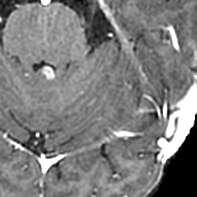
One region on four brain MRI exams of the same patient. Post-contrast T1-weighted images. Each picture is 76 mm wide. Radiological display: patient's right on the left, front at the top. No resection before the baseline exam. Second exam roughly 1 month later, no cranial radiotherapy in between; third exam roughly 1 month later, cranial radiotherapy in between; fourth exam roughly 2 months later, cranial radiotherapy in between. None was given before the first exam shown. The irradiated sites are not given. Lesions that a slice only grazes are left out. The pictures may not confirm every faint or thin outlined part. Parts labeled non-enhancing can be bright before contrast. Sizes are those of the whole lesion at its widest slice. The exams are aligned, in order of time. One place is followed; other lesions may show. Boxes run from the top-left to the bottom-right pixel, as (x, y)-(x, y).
First exam: 7 × 5 mm, 0.10 mL, box (41, 65)-(56, 80).
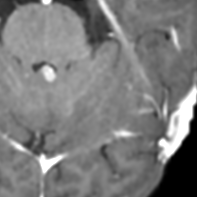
Second exam: 8 × 6 mm, 0.14 mL, box (39, 63)-(57, 82).
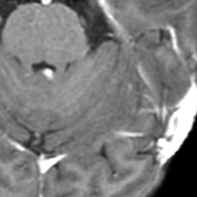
Third exam: 6 × 4 mm, 0.06 mL, box (41, 67)-(54, 82).
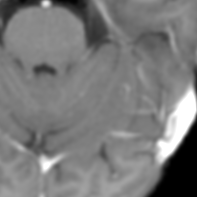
Fourth exam: 3 mm, 0.004 mL, faint, box (47, 74)-(53, 80).
Target: a metastasis near the midline. On the second exam, it measures 8 mm, previously 7 mm (volume 0.10 to 0.14 mL). On the third exam, it measures 6 mm, previously 8 mm (volume 0.14 to 0.06 mL). On the fourth exam, it has shrunk from 6 to 3 mm (volume 0.06 to 0.004 mL).